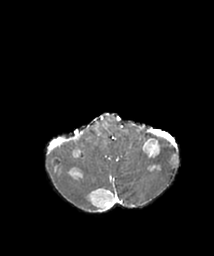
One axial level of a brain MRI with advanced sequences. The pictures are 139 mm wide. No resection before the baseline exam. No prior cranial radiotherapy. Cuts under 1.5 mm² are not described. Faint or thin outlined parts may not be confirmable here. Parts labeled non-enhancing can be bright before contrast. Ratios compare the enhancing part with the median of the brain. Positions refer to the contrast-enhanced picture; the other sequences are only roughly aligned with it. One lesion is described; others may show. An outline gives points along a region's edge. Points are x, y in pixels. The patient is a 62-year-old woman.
Post-contrast T1-weighted image.
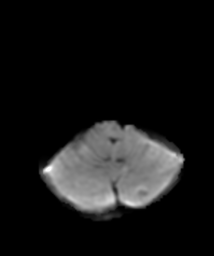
Diffusion-weighted image.
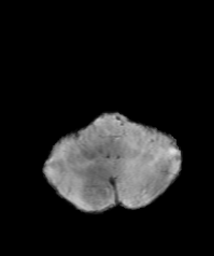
Susceptibility-weighted image.
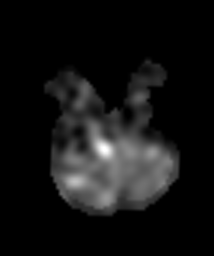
ASL perfusion image.
{"lesion": "enhancing metastasis in the right cerebellar hemisphere, 37 × 16 mm in two parts; parts at outline 72,167 82,169 84,173 83,180 73,180 71,177 69,177 67,171 and outline 99,187 110,190 114,195 115,202 107,209 94,207 87,200 88,194", "perfusion": "ratio 1.6"}